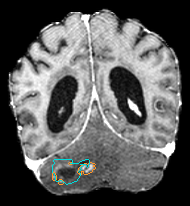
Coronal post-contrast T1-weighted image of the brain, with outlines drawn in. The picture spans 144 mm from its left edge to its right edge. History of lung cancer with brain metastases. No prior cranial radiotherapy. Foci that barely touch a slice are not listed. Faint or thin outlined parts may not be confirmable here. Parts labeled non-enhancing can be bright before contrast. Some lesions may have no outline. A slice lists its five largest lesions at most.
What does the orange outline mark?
Enhancement along the surgical cavity, 34 × 10 mm in three parts, lies in the right cerebellar hemisphere. There is enhancement along the surgical cavity in the right cerebellar hemisphere, measuring 2 mm. It is faint on this slice.
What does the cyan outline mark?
There is a surgical cavity in the right cerebellar hemisphere, 29 × 22 mm on this slice.